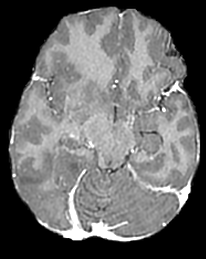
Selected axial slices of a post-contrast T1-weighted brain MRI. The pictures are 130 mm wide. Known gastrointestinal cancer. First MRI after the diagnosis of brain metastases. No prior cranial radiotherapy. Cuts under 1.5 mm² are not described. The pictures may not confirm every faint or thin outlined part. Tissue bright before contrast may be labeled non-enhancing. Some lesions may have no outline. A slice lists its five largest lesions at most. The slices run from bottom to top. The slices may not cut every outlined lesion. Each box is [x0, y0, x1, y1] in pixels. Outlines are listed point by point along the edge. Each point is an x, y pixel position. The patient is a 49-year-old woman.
Slice 1: No metastasis is outlined at this level.
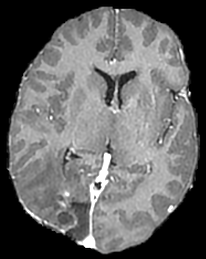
Slice 2: Enhancing tissue at the cavity margin in the right parieto-occipital region, 6 × 4 mm; surgical cavity near the tentorium on the right, 33 × 21 mm.
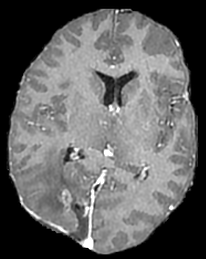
Slice 3: Enhancement along the surgical cavity in the right parieto-occipital region, 12 × 10 mm in two parts; enhancement along the surgical cavity in the right parieto-occipital region, 6 × 4 mm; surgical cavity near the tentorium on the right, 33 × 17 mm.
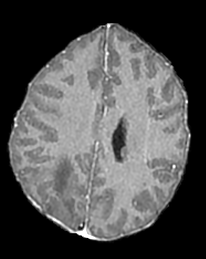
Slice 4: No metastasis is outlined at this level.
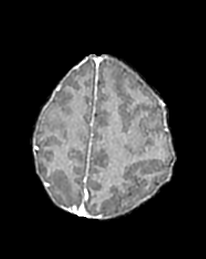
Slice 5: No lesion marked on this slice.
- Surgical cavity near the tentorium on the right, 33 × 22 mm, with 0.34 mL of enhancing tissue at its margin.